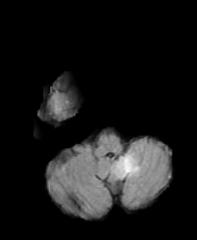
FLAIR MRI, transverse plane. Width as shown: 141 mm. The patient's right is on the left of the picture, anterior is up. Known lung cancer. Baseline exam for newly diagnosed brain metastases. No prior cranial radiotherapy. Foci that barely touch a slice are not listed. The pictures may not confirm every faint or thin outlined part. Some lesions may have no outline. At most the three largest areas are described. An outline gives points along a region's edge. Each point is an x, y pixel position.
Findings: Edema of 20 × 19 mm is seen at this level, with no outlined lesion in it. Extent of the bright signal: outline (127, 154) (132, 154) (135, 157) (140, 171) (138, 172) (138, 174) (133, 175) (132, 177) (125, 177) (123, 179) (119, 179) (113, 173) (113, 165) (120, 157) (123, 157).